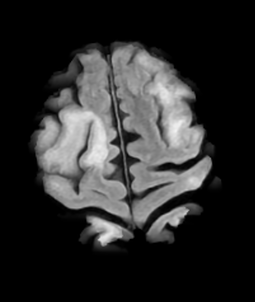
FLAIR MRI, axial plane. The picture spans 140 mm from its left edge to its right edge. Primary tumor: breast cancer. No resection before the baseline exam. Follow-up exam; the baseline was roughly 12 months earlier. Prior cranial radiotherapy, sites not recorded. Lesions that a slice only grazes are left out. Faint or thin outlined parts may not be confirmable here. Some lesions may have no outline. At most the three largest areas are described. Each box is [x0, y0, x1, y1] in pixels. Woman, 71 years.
- A lesion of 20 × 18 mm in the right frontal lobe has surrounding bright signal, in keeping with edema, over 40 × 36 mm. Extent of the bright signal: box [39, 110, 108, 168].
- Edema of 23 × 16 mm is seen at this level, with no outlined lesion in it. Extent of the bright signal: box [168, 108, 198, 149].
- A lesion of 10 × 10 mm in the left frontal lobe has surrounding bright signal, in keeping with edema, over 19 × 14 mm. Extent of the bright signal: box [150, 78, 184, 105].